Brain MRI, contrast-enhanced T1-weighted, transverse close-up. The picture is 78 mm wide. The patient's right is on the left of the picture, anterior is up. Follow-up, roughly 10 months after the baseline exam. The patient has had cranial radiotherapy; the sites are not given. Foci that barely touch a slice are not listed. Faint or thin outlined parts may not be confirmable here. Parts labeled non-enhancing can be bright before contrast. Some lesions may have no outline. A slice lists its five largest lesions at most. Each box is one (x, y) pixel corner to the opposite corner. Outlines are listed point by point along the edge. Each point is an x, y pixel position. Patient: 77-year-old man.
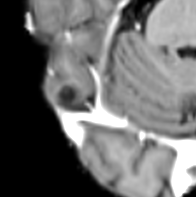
There is a surgical cavity in the right temporal lobe, 8 × 8 mm on this slice. Position: outline 61,86 74,87 77,91 77,98 69,104 61,103 57,93. In the right temporal lobe there is enhancing tissue at the cavity margin, 10 × 3 mm in two parts. It is faint on this slice. In the picture: parts at box (54, 86) to (60, 93) and box (67, 79) to (76, 82).